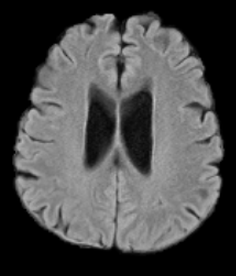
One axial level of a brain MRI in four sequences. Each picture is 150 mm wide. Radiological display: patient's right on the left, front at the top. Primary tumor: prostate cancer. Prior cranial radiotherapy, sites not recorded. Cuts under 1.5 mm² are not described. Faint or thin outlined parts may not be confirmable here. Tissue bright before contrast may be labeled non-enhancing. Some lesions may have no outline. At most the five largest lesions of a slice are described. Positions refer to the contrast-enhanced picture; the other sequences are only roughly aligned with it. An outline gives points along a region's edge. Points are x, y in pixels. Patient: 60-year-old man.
FLAIR image.
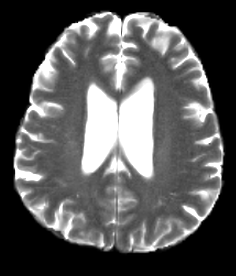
T2-weighted image.
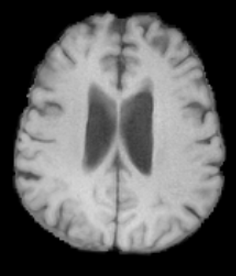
Unenhanced T1-weighted image.
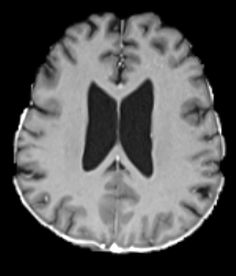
Contrast-enhanced T1-weighted image.
Four lesions are outlined on this slice. Over the right cerebral hemisphere there is a plaque-like enhancing deposit, 71 mm long and up to 5 mm thick. Location in the picture: outline 14,178 22,188 27,201 36,210 36,212 41,215 43,220 47,221 57,231 72,239 92,240 99,243 100,250 92,251 90,248 76,246 73,243 67,242 62,237 57,236 46,226 38,223 34,216 23,206 22,201 15,190. Over the right frontoparietal region there is a plaque-like enhancing deposit, 37 mm long and up to 5 mm thick. Position: outline 27,107 30,107 30,110 28,111 25,124 23,126 22,135 20,137 19,146 18,147 19,155 17,156 17,162 16,163 14,162 14,138 15,137 15,132 19,128 20,116 22,114 23,110. Over the left cerebral hemisphere there is a plaque-like enhancing deposit, 73 mm from end to end in two parts. Position: parts at outline 213,207 213,211 210,214 209,217 203,222 203,224 196,231 193,232 190,236 186,237 184,240 182,240 168,248 164,248 163,250 148,251 146,253 138,253 137,252 137,250 147,250 149,248 155,248 158,246 164,245 165,243 169,243 173,240 178,239 185,232 189,231 and outline 221,176 225,178 225,183 224,187 221,190 220,195 218,196 217,203 214,205 213,199 217,193 218,187 220,186. Over the left frontoparietal region there is a thin, surface-based enhancing metastasis, 30 mm long and up to 4 mm thick. Location in the picture: outline 215,113 220,118 221,134 225,138 226,154 223,159 221,159 220,133 218,132 217,117 215,116.